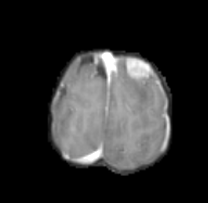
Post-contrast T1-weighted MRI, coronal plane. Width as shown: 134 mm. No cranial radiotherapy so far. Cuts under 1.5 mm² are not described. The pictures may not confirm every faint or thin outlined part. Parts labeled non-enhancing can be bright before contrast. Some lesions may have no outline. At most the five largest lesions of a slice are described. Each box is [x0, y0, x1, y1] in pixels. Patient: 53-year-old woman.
Two metastases lie at this level. In the right parieto-occipital region there is an enhancing lesion, 4 mm. Position: box [94, 59, 98, 64]. In the left parieto-occipital region there is an enhancing metastasis, 20 × 15 mm. Location in the picture: box [125, 56, 152, 80].